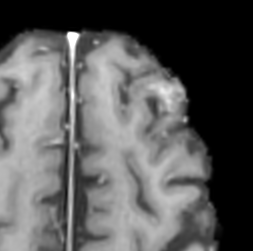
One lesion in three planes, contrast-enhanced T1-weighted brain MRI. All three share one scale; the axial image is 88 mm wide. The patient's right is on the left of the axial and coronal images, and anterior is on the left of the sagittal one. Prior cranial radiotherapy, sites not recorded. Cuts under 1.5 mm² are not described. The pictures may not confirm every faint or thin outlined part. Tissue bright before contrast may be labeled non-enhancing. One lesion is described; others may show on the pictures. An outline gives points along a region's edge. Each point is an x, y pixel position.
Axial: 12 mm from end to end in two parts, parts at outline 148,84 152,84 155,86 164,86 167,89 171,88 172,93 170,96 170,98 172,100 172,103 166,106 164,98 156,90 152,88 151,88 149,90 141,90 140,89 140,86 144,86 and outline 162,78 166,79 165,83 162,81.
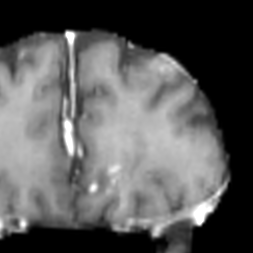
Coronal: 14 mm from end to end in two parts, parts at outline 142,63 151,68 147,78 139,71 and outline 159,54 170,56 179,67 160,71 162,83 153,86 154,70 152,67 154,62 159,62 160,65 166,62.
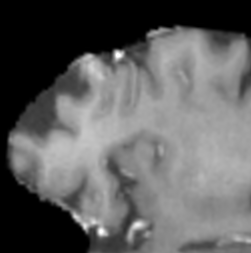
Sagittal: 12 mm from end to end in three parts, parts at outline 80,66 84,69 81,77 78,76 78,68 and outline 89,53 92,55 89,60 81,60 82,56 and outline 92,61 99,62 97,65 101,69 106,69 106,81 104,83 90,74 88,64.
- The images show a plaque-like enhancing deposit over the left frontal region.
- It extends over 12 mm in the axial plane and 13 mm in height; volume 0.24 mL.
- About 40% of the lesion does not enhance.